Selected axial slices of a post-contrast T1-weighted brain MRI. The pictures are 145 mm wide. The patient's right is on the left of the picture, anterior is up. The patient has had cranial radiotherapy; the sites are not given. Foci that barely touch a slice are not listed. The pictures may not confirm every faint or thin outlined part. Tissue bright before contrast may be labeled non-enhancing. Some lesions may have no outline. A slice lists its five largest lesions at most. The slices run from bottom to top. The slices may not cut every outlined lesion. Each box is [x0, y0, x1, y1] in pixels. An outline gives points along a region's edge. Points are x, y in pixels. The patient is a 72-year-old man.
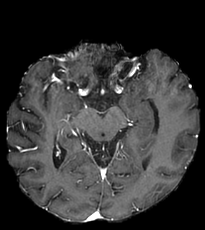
Slice 1: No lesion marked on this slice.
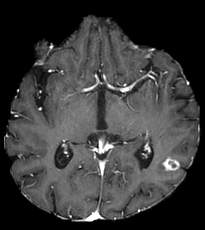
Slice 2: Enhancing metastasis in the left temporoparietal region, 13 × 10 mm.
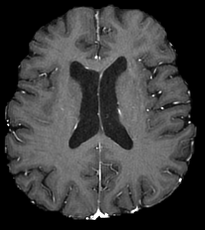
Slice 3: No lesion marked on this slice.
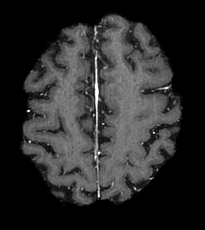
Slice 4: No metastasis recorded here.
Findings: One metastasis of 13 × 10 mm (0.66 mL) lies in the left temporoparietal region.